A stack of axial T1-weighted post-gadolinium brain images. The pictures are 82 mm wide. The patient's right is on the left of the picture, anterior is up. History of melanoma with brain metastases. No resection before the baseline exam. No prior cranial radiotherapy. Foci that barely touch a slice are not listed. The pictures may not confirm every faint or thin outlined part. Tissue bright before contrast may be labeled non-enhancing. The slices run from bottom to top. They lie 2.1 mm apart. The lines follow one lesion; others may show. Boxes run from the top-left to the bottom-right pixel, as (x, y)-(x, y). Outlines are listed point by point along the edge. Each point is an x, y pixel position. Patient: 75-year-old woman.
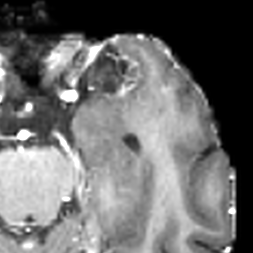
Slice 1: the lesion has no outline here.
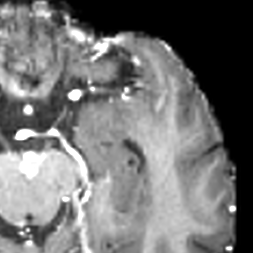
Slice 2: 2 mm, box (157, 104)-(161, 110).
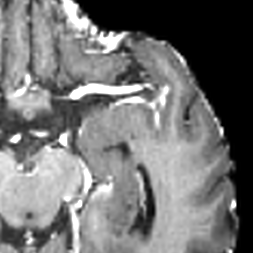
Slice 3: 16 × 6 mm, outline (167, 83) (170, 83) (172, 85) (172, 89) (166, 95) (165, 109) (161, 109) (158, 105) (157, 107) (157, 111) (159, 113) (159, 129) (157, 129) (157, 113) (151, 110) (150, 104) (152, 100) (161, 92) (161, 88) (164, 87).
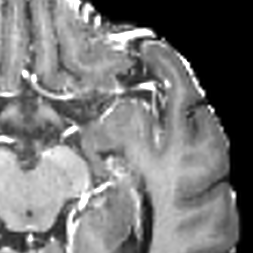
Slice 4: 35 × 8 mm in three parts, parts at box (144, 40)-(164, 52) and box (157, 134)-(161, 146) and box (161, 75)-(172, 88).
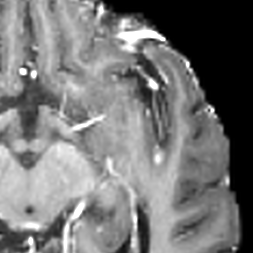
Slice 5: 40 × 8 mm in three parts, parts at box (144, 40)-(157, 60) and box (157, 149)-(161, 161) and box (159, 70)-(172, 88).
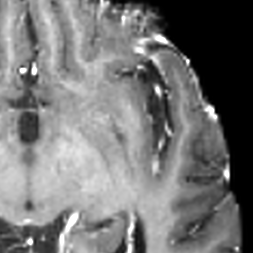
Slice 6: 42 × 7 mm in two parts, parts at outline (157, 49) (167, 49) (167, 53) (162, 53) (157, 57) (160, 66) (165, 69) (164, 77) (159, 75) (158, 69) (152, 65) (150, 59) (150, 54) (155, 53) and box (152, 154)-(161, 176).
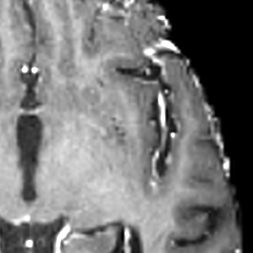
Slice 7: 44 × 4 mm in two parts, parts at box (150, 180)-(159, 196) and box (158, 60)-(165, 75).
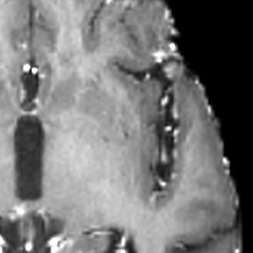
Slice 8: 47 × 5 mm in two parts, parts at box (150, 191)-(159, 203) and box (165, 62)-(178, 77).
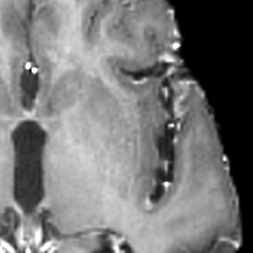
Slice 9: 4 mm, faint, box (146, 200)-(155, 211).
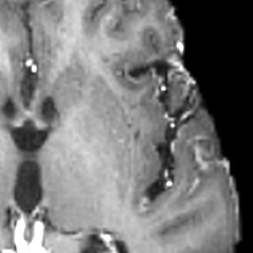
Slice 10: 5 × 5 mm, faint, box (139, 197)-(150, 211).
There is an enhancing mass in the left temporo-insular region. It measures 47 × 5 mm in the axial plane and 18 mm in total height, with a volume of 0.38 mL.